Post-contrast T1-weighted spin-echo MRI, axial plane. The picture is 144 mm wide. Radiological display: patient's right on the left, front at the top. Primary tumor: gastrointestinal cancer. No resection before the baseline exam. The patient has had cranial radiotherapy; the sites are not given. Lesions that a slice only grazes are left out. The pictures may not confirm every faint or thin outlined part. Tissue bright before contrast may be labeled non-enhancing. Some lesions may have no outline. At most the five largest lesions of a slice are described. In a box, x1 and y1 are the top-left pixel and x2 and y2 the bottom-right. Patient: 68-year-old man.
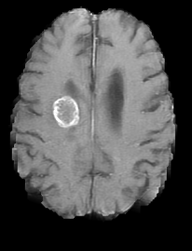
A ring-enhancing lesion in the right cerebral hemisphere measures 24 × 22 mm. A rim of enhancement surrounds a non-enhancing core. In the picture: box x1=52 y1=96 x2=79 y2=127.